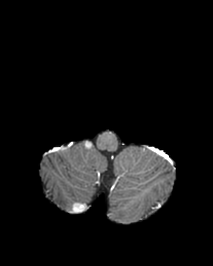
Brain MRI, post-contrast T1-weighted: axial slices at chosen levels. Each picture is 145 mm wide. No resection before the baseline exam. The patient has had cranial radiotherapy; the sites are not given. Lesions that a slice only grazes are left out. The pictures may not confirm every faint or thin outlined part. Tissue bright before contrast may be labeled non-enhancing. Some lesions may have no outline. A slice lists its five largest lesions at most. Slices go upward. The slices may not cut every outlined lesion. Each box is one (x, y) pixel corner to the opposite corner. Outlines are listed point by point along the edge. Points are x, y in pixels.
Slice 1: Enhancing nodule in the right cerebellar hemisphere, 11 × 8 mm, (77, 207); enhancing metastasis in the right cerebellar hemisphere, 7 × 6 mm, (88, 144).
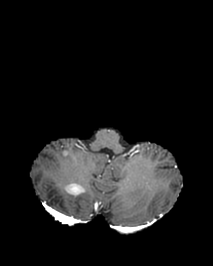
Slice 2: Lesion in the right cerebellar hemisphere, 5 mm, (65, 152); metastasis in the right cerebellar hemisphere, 15 × 9 mm, (75, 189).
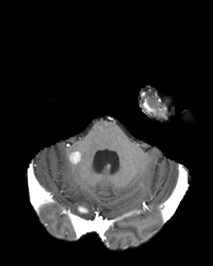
Slice 3: Enhancing metastasis in the right cerebellar hemisphere, 10 × 9 mm, (75, 157); metastasis near the tentorium on the right, 9 × 7 mm, (82, 209).
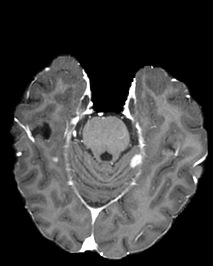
Slice 4: Metastasis in the right temporal lobe, 5 × 4 mm, (55, 159); enhancing metastasis near the tentorium on the left, 11 × 7 mm, (136, 159).
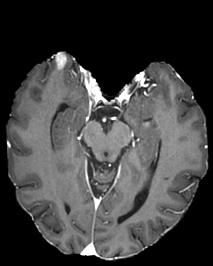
Slice 5: Metastatic lesion in the right frontotemporal region, 12 × 9 mm, (60, 59); metastasis in the left cerebral hemisphere, 4 mm, (146, 124).
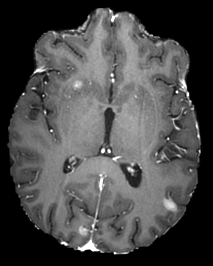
Slice 6: Enhancing nodule in the right deep gray matter, 7 × 6 mm, (77, 84); enhancing nodule in the right parieto-occipital region, 8 × 6 mm, (83, 231); enhancing lesion in the left parietal lobe, 13 × 8 mm, (169, 204).
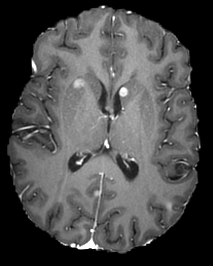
Slice 7: Enhancing nodule in the right deep gray matter, 8 × 7 mm, (78, 83); enhancing metastasis in the paramedian parietal region, 4 mm, (96, 193); metastasis in the left deep gray matter, 8 × 7 mm, (123, 92); enhancing lesion in the left parietal lobe, 6 × 4 mm, (169, 205).
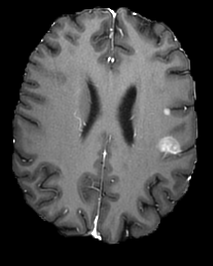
Slice 8: Poorly enhancing lesion in the right parietal lobe, 7 × 6 mm, (67, 207); enhancing metastasis in the left frontoparietal region, 17 × 13 mm, (169, 144); metastasis in the left frontal lobe, 6 × 5 mm, (166, 111).
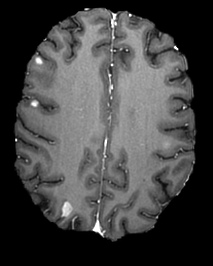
Slice 9: Enhancing lesion in the right frontal lobe, 6 × 5 mm, (34, 103); enhancing lesion in the right frontal lobe, 7 × 6 mm, (38, 60); metastasis in the right parietal lobe, 11 × 8 mm, (67, 208); poorly enhancing lesion in the left frontoparietal region, 6 × 6 mm, (166, 144).
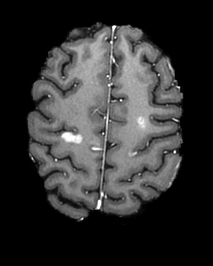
Slice 10: Metastasis in the right frontal lobe, 15 × 8 mm, (69, 137); poorly enhancing lesion in the right frontal lobe, 8 × 4 mm, (97, 145); poorly enhancing lesion in the left frontal lobe, 6 × 3 mm, (130, 153); enhancing lesion in the left frontal lobe, 9 × 6 mm, (141, 120).
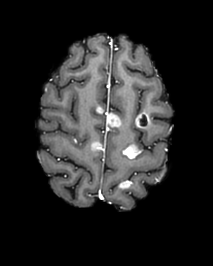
Slice 11: Enhancing metastasis in the right frontal lobe, 10 × 8 mm, (96, 145); enhancing lesion in the left frontal lobe, 12 × 9 mm, (114, 121); enhancing lesion in the left frontoparietal region, 11 × 7 mm, (123, 185); enhancing metastasis in the left frontal lobe, 14 × 10 mm, (131, 151); enhancing metastasis in the left frontal lobe, 12 × 11 mm, (142, 121) (seven outlined lesions in all).
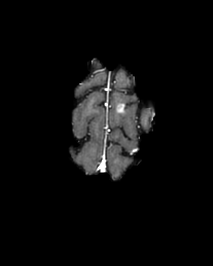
Slice 12: Enhancing nodule in the left frontal lobe, 8 × 7 mm, (120, 107); metastatic lesion in the left frontal lobe, 5 × 3 mm, (135, 149).
{"metastases on these slices": 28, "largest by volume": "17 × 13 mm in the left frontoparietal region"}